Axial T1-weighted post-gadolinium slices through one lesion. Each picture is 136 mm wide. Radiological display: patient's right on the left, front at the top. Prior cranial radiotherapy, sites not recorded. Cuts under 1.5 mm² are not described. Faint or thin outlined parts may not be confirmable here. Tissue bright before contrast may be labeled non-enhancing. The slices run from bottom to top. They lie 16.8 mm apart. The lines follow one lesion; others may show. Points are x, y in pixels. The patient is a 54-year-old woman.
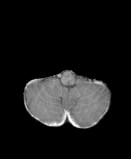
Slice 1: the lesion has no outline here.
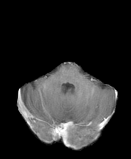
Slice 2: 27 mm from end to end in two parts, parts at (71, 146) and (92, 141).
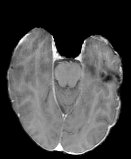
Slice 3: 74 mm from end to end in two parts, parts at (68, 152) and (118, 107).
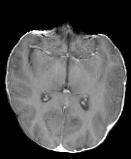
Slice 4: 127 mm long and up to 5 mm thick, (111, 124).
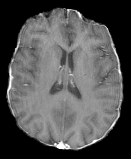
Slice 5: 148 mm from end to end in four parts, largest parts at (94, 141) and (79, 14) and (112, 44).
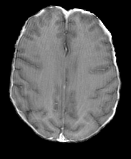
Slice 6: 143 mm from end to end in three parts, parts at (58, 7) and (70, 12) and (103, 28).
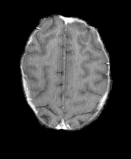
Slice 7: 109 mm from end to end in two parts, parts at (69, 19) and (99, 105).
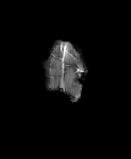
Slice 8: the lesion has no outline here.
- There is a thin, surface-based enhancing metastasis over the left cerebral hemisphere.
- It extends over 148 mm in the axial plane and 99 mm in height; volume 28 mL.